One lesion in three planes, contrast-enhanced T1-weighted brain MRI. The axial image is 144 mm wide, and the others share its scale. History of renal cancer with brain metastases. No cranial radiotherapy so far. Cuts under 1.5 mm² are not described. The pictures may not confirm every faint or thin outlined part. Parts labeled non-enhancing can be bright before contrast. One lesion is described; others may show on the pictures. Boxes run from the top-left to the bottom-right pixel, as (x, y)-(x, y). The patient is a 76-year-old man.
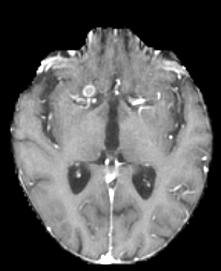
Axial: 10 × 9 mm, box (83, 84)-(97, 98).
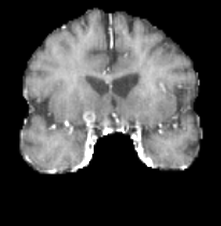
Coronal: 10 × 10 mm, box (83, 111)-(97, 124).
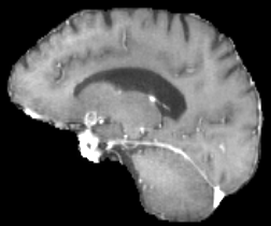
Sagittal: 12 × 11 mm, box (83, 111)-(100, 124).
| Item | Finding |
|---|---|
| Lesion | enhancing nodule in the right cerebral hemisphere |
| Size | 10 × 9 mm axial, 8 mm high, 0.41 mL |
| Non-enhancing core | 10% |